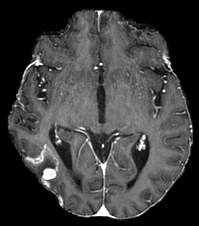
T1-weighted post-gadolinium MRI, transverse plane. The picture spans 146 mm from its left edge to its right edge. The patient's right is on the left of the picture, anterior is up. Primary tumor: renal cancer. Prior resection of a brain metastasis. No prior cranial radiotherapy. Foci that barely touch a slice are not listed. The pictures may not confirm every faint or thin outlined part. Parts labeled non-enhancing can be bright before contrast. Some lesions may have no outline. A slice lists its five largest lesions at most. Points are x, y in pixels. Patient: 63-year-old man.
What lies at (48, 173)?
In the right cerebral hemisphere there is enhancing tissue at the cavity margin, 31 × 21 mm in two parts.